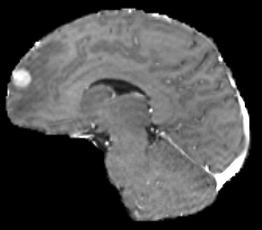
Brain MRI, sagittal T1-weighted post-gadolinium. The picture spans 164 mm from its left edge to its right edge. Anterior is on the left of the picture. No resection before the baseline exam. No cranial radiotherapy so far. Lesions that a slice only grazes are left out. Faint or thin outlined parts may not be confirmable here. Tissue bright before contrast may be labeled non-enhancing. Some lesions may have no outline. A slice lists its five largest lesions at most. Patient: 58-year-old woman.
Findings: There is a metastasis in the right frontal lobe, measuring 14 × 14 mm.
Impression: Enhancing mass in the right frontal lobe.